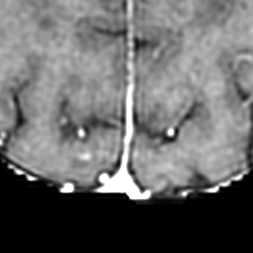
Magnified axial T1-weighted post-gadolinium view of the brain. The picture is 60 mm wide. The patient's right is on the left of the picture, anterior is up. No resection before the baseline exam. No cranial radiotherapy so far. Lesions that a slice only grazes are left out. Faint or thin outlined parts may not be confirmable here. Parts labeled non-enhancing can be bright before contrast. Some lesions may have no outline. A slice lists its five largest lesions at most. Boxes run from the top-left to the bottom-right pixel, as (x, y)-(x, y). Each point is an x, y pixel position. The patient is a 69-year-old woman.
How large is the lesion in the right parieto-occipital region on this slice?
About 3 mm.
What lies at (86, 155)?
In the right parieto-occipital region there is a metastasis, 3 mm.
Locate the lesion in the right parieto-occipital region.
Box (79, 151)-(91, 160).